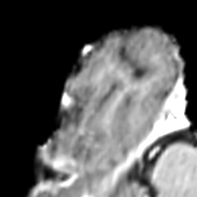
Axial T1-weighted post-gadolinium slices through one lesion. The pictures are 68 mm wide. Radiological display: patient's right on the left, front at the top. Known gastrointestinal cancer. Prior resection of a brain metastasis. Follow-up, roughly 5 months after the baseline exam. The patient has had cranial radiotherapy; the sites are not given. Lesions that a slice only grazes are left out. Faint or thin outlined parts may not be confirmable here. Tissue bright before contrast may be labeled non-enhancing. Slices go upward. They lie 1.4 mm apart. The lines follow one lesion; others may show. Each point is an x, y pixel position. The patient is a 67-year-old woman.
Slice 1: the lesion has no outline here.
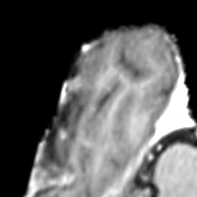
Slice 2: 4 mm, (62, 133).
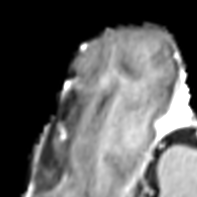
Slice 3: 7 × 4 mm, (61, 126).
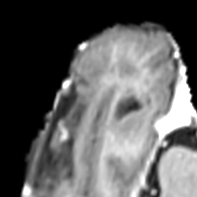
Slice 4: 8 × 4 mm, (61, 124).
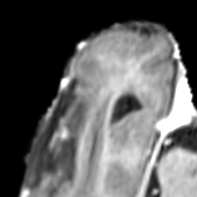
Slice 5: 4 mm, (64, 132).
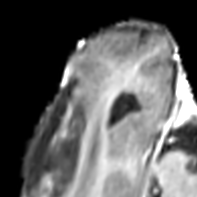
Slice 6: 12 mm long and up to 2 mm thick, (68, 115).
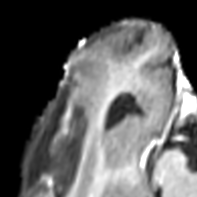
Slice 7: 10 × 4 mm, (66, 117).
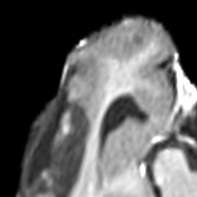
Slice 8: 8 × 3 mm, (65, 121).
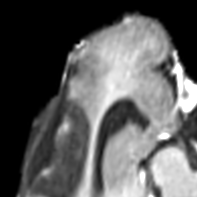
Slice 9: 5 × 3 mm, (63, 127).
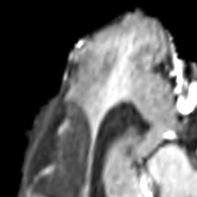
Slice 10: 5 mm, (64, 125).
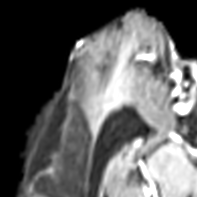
Slice 11: the lesion has no outline here.
- There is enhancing tissue at the cavity margin in the right temporal lobe.
- It extends over 12 mm in the axial plane and 13 mm in height; volume 0.18 mL.